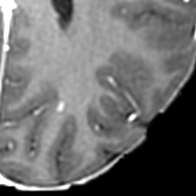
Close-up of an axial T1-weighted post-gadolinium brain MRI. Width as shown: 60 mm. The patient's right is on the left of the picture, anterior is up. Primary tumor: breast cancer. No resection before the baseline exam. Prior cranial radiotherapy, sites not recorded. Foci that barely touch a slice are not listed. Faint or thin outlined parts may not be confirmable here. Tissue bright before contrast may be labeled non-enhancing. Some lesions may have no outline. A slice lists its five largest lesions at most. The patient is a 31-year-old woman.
Findings: In the left parieto-occipital region there is an enhancing metastasis, 4 mm.
Impression: Metastasis in the left parieto-occipital region.